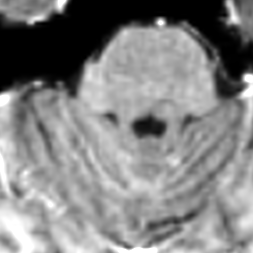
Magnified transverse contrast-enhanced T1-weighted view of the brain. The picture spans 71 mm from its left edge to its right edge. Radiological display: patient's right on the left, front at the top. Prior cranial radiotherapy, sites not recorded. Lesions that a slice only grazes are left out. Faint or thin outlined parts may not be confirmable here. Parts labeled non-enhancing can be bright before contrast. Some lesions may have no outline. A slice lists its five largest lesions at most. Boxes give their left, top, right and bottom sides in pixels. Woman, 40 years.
Findings: In the left medial cerebellum there is an enhancing lesion, 5 mm. Position: box left=166, top=151, right=182, bottom=167.
Impression: Enhancing nodule in the left medial cerebellum.